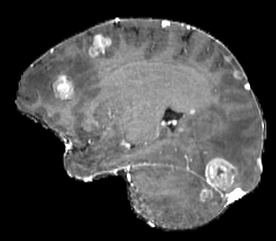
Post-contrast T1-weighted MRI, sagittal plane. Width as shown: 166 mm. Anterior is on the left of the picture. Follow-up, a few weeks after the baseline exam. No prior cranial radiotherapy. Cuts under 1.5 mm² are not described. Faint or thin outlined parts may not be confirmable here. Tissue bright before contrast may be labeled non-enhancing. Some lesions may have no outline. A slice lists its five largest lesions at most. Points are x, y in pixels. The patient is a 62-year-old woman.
Findings: Eight metastases lie at this level. There is a metastatic lesion in the left frontal lobe, measuring 17 × 13 mm. Position: (63, 88). In the left frontal lobe there is a metastasis, 17 × 12 mm. Location in the picture: (100, 43). An enhancing metastasis in the left parietal lobe measures 5 mm. Position: (192, 111). A metastasis near the tentorium on the left measures 30 × 21 mm in two parts. It is partly non-enhancing. Location in the picture: parts at (206, 193) and (220, 174). There is an enhancing metastasis in the left parieto-occipital region, measuring 7 × 5 mm. In the picture: (236, 73).
Impression: Multiple brain metastases.